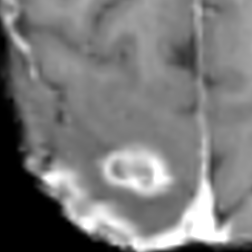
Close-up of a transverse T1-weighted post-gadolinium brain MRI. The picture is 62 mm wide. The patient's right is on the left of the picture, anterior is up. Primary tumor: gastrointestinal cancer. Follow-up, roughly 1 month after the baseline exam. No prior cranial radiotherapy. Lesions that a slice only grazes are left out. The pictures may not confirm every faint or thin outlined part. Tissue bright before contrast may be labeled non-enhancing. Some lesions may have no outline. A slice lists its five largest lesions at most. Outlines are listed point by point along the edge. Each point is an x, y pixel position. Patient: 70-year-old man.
There is a surgical cavity in the right frontoparietal region, 11 × 6 mm on this slice. Position: outline 118,159 123,159 128,165 147,165 152,168 153,185 145,187 134,177 119,180 111,176 111,166. Enhancement along the surgical cavity in the right frontoparietal region measures 20 mm long and up to 6 mm thick. In the picture: outline 127,142 162,149 177,180 165,196 145,200 99,178 96,161, except outline 118,160 124,160 127,165 145,165 153,169 153,184 145,186 133,176 124,179 112,176 111,167.